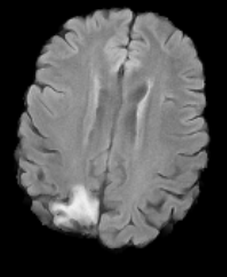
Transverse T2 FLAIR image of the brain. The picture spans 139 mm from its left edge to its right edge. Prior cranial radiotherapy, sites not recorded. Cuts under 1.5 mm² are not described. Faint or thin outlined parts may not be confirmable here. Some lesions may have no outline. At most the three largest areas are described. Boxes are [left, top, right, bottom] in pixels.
Findings: The surgical cavity in the right parieto-occipital region is bordered by 30 × 27 mm of bright signal, edema or treatment change. Extent of the bright signal: box [52, 184, 98, 225].
Impression: Perilesional edema.